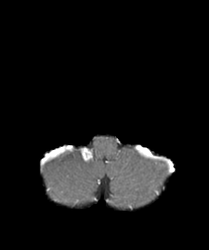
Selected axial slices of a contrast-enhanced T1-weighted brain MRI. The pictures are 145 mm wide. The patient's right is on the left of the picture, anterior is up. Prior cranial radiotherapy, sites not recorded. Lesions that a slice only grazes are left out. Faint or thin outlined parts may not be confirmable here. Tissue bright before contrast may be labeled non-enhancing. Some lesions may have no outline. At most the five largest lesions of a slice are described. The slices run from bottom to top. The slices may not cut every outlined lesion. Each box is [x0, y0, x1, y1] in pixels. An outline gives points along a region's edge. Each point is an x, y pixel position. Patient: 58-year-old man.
Slice 1: Metastasis in the right cerebellar hemisphere, 10 × 8 mm, (87, 154).
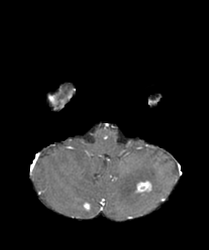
Slice 2: Enhancing nodule in the right cerebellar hemisphere, 7 × 6 mm, (87, 206); poorly enhancing lesion in the left medial cerebellum, 4 mm, (115, 178); enhancing lesion in the left cerebellar hemisphere, 13 × 9 mm, (142, 187).
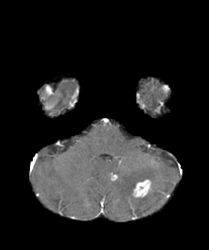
Slice 3: Metastasis in the left medial cerebellum, 7 × 5 mm, (114, 177); metastasis in the left cerebellar hemisphere, 16 × 11 mm, (141, 189).
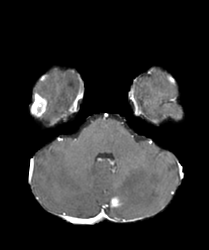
Slice 4: Enhancing metastasis in the right temporal lobe, 16 × 13 mm, (38, 107); metastasis in the left medial cerebellum, 8 × 7 mm, (114, 202).
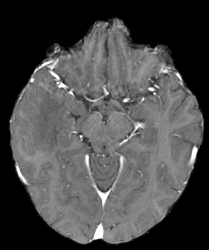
Slice 5: No metastasis recorded here.
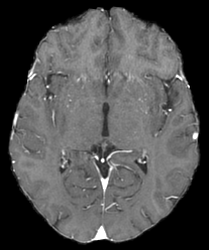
Slice 6: No metastasis recorded here.
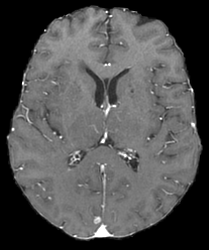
Slice 7: Enhancing nodule in the paramedian occipital region, 7 × 6 mm, (97, 220).
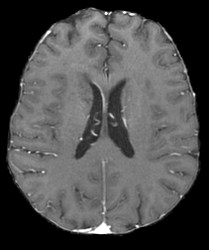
Slice 8: No metastasis is outlined at this level.
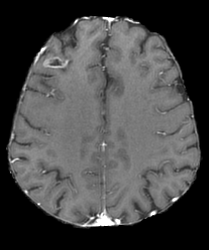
Slice 9: Enhancing tissue at the cavity margin in the right frontal lobe, 19 mm long and up to 5 mm thick, (47, 59); poorly enhancing lesion in the left frontoparietal region, 3 mm, (183, 122); surgical cavity in the right frontal lobe, 10 × 5 mm; (54, 62).
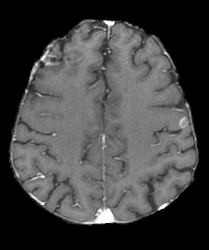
Slice 10: Enhancing tissue at the cavity margin in the right frontal lobe, 18 × 9 mm in two parts, parts at (48, 63) and (66, 61); metastasis in the left frontoparietal region, 9 × 7 mm, (182, 123); surgical cavity in the right frontal lobe, 8 × 4 mm; (51, 59).
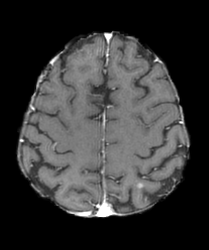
Slice 11: Enhancing lesion in the left parietal lobe, 5 × 4 mm, (139, 185).
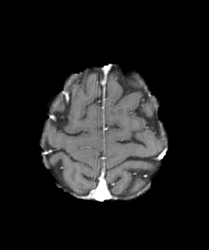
Slice 12: No metastasis recorded here.
The exam shows nine outlined metastases, 3.4 mL in all. The largest by volume lies in the right temporal lobe and measures 16 × 13 mm. Four lie above the tentorium and five below it. Surgical cavity in the right frontal lobe, 14 × 6 mm, with 0.73 mL of enhancing tissue at its margin.